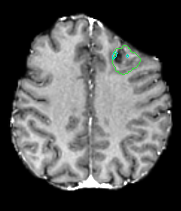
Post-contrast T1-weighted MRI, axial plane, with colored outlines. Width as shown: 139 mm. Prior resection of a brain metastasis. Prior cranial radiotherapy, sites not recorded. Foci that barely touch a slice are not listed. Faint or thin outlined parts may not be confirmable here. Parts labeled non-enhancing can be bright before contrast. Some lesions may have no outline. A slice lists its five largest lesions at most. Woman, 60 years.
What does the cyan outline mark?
Enhancement along the surgical cavity, 6 × 2 mm, lies in the left frontal lobe. It barely stands out from the surrounding brain here.
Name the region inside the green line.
A resection cavity of 22 × 21 mm lies in the left frontal lobe.